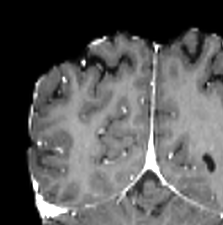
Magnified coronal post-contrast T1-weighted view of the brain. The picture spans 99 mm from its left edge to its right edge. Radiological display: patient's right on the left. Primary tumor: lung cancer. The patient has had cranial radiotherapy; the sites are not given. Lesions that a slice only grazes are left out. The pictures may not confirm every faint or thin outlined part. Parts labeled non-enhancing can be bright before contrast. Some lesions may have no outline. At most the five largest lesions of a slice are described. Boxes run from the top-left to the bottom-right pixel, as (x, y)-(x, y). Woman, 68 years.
There is a plaque-like enhancing deposit over the right parietal region, measuring 7 × 3 mm. In the picture: box (93, 36)-(107, 44).